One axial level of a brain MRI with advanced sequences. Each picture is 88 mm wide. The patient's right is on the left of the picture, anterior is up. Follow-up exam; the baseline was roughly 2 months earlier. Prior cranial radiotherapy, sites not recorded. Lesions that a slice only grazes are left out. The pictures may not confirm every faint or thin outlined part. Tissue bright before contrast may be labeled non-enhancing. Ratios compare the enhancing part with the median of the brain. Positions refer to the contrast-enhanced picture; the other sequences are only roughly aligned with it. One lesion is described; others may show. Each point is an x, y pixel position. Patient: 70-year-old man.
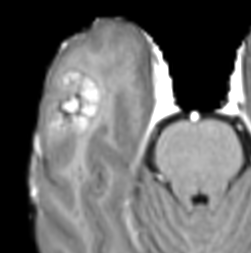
T1-weighted post-gadolinium image.
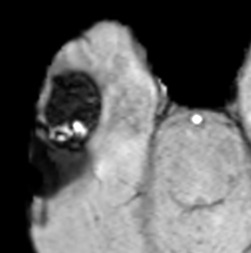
Susceptibility-weighted image.
A metastasis in the right temporal lobe measures 27 × 20 mm. It has a part labeled non-enhancing. Location in the picture: (72, 107).